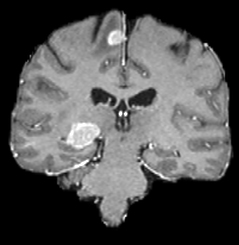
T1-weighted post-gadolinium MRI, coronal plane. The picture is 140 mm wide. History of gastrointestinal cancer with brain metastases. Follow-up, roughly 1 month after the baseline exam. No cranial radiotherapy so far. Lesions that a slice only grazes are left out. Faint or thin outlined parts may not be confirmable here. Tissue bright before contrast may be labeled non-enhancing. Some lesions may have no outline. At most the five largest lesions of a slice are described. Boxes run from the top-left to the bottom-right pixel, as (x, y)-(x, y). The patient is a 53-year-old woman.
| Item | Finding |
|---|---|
| Lesion 1 | lesion in the right parietal region, 2 mm, faint; box (38, 46)-(41, 48) |
| Lesion 2 | enhancing mass in the right cerebral hemisphere, 23 × 16 mm; box (65, 121)-(101, 150) |
| Lesion 3 | metastatic lesion in the right frontoparietal region, 12 × 10 mm; box (107, 30)-(124, 46) |